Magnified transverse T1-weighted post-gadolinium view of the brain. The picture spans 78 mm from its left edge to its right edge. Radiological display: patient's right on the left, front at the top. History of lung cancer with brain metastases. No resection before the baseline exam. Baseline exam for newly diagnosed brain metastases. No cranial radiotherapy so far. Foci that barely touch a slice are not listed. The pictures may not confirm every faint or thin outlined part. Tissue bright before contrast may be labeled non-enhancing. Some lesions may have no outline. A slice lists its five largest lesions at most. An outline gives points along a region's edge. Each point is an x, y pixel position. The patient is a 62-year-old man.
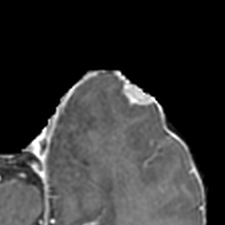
Findings: There is a sheet-like enhancing lesion over the left temporal region, measuring 22 mm long and up to 6 mm thick. Location in the picture: outline 116,70 120,70 125,75 125,79 131,84 137,85 142,88 146,94 151,95 161,105 163,112 159,111 156,103 148,105 130,103 123,94 125,82 119,80 115,74.
Impression: Plaque-like enhancing deposit over the left temporal region.